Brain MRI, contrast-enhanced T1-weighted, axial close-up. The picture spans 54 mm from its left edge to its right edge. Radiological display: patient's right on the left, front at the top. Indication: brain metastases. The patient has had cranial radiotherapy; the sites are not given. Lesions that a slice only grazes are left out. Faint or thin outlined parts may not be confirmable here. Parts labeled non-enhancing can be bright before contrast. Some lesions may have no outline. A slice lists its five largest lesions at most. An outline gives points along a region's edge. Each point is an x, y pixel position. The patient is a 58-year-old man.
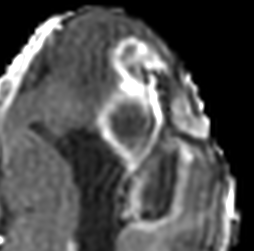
{"cavity": "in the left temporal lobe, 16 × 8 mm; outline 171,74 193,82 191,92 197,102 191,107 191,112 210,126 205,144 183,141 174,130 163,90 164,79", "lesion 1": "enhancement along the surgical cavity in the left temporal lobe, 43 mm long and up to 15 mm thick, partly non-enhancing; outline 123,38 144,39 170,63 164,111 199,154 187,212 156,237 131,225 130,182 94,128 111,90 111,47"}